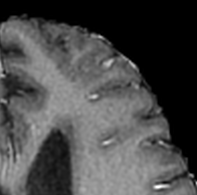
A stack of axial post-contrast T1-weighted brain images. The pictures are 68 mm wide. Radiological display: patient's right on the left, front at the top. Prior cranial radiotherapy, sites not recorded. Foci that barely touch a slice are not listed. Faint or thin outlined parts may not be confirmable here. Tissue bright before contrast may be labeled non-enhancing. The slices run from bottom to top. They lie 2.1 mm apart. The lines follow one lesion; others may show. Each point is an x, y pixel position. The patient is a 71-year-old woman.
Slice 1: the lesion has no outline here.
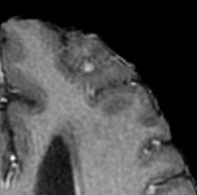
Slice 2: 4 mm, (87, 67).
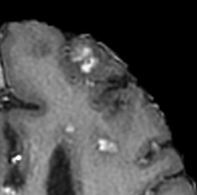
Slice 3: 10 × 8 mm, (84, 55).
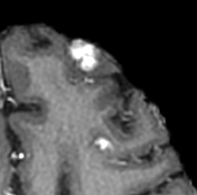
Slice 4: 12 × 9 mm, (85, 55).
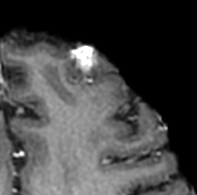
Slice 5: 11 × 10 mm, (85, 55).
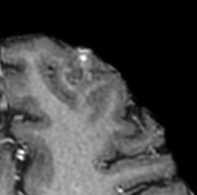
Slice 6: 6 × 4 mm, (83, 56).
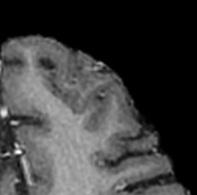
Slice 7: the lesion has no outline here.
- There is an enhancing nodule in the left frontal lobe.
- Overall size: 12 × 9 mm axially, 12 mm craniocaudally; volume 0.47 mL.